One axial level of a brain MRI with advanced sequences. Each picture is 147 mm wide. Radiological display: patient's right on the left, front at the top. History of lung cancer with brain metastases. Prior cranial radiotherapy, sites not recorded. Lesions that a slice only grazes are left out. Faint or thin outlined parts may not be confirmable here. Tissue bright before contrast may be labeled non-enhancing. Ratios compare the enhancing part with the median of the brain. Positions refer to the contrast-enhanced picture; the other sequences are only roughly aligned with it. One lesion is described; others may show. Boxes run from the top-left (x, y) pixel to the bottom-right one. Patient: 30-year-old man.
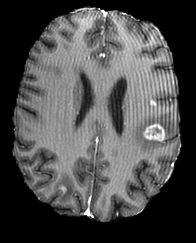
Contrast-enhanced T1-weighted image.
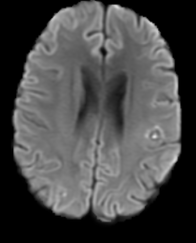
Diffusion-weighted image.
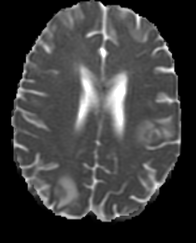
ADC map.
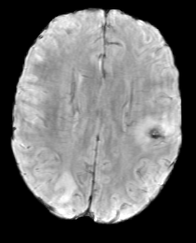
Susceptibility-weighted image.
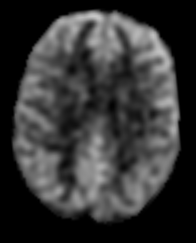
Arterial spin labeling perfusion image.
- There is an enhancing metastasis in the left frontoparietal region, measuring 18 × 14 mm. A non-enhancing core lies within it. Location in the picture: box (143, 123) to (166, 142).
- The ADC of the enhancing part is about 1.4 times that of brain.
- The ASL signal of the enhancing part is about 0.8 times that of brain.